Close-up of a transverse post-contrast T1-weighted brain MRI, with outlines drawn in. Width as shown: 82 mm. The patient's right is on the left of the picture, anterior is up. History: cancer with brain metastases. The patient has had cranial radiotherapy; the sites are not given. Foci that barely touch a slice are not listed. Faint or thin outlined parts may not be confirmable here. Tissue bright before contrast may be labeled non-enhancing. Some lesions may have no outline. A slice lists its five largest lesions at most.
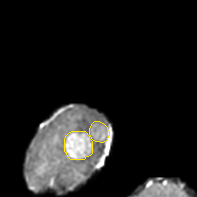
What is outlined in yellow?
An enhancing lesion in the right temporal lobe measures 20 × 13 mm in two parts.